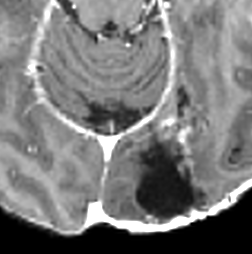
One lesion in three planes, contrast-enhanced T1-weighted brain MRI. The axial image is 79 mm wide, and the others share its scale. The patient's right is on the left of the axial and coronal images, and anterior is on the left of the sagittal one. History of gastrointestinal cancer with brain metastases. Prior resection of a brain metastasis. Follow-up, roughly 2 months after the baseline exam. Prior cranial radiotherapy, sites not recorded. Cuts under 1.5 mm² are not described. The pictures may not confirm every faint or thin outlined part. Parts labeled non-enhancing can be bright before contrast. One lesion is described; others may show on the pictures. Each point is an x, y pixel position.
Axial: 14 × 9 mm, (168, 127).
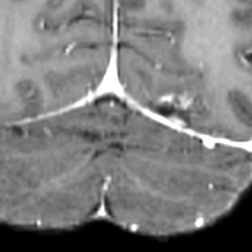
Coronal: 12 mm long and up to 4 mm thick, (168, 98).
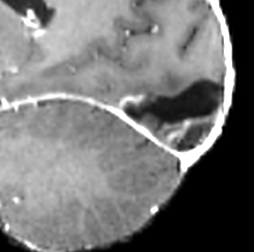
Sagittal: 10 × 5 mm, (129, 98).
{"lesion": "enhancing tissue at the cavity margin near the tentorium on the left", "size": "14 mm in the axial plane and 4 mm in height, 0.21 mL"}